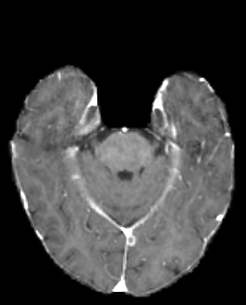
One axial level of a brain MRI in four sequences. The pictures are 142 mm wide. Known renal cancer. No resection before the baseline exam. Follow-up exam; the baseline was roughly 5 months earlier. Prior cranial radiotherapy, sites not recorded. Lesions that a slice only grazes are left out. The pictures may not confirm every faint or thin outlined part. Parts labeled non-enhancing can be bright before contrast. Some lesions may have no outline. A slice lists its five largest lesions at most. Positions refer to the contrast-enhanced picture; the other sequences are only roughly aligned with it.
Post-contrast T1-weighted image.
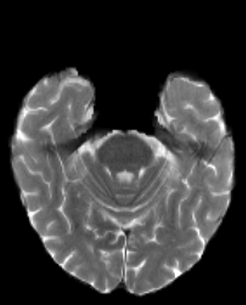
T2-weighted image.
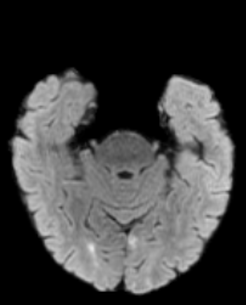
T2 FLAIR image.
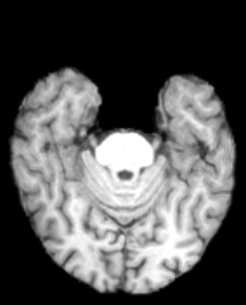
Pre-contrast T1-weighted image.
Findings: An enhancing nodule near the midline measures 8 × 8 mm.
Impression: Enhancing lesion near the midline.